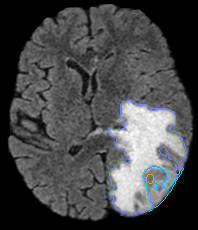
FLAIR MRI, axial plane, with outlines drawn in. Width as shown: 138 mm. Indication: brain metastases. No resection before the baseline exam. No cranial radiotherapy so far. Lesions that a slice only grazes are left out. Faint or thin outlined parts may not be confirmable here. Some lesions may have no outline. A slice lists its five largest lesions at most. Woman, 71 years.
Cyan: tumor; orange: non-enhancing core; blue: edema.
- In the left parieto-occipital region there is a metastasis, 38 × 24 mm in three parts. Bright T2/FLAIR signal (edema) of 79 × 56 mm surrounds it.